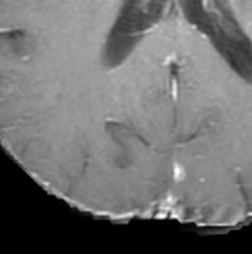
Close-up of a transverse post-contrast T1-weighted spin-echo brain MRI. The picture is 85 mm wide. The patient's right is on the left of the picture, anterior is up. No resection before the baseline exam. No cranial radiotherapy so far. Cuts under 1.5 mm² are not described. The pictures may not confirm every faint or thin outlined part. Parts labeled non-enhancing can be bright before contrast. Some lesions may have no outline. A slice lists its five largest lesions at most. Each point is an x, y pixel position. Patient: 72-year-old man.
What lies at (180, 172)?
An enhancing lesion in the paramedian parieto-occipital region measures 7 × 5 mm.
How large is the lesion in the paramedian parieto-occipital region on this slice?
About 7 × 5 mm.
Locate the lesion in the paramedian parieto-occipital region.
(180, 172).